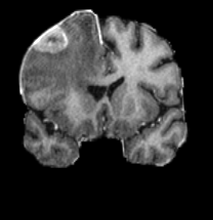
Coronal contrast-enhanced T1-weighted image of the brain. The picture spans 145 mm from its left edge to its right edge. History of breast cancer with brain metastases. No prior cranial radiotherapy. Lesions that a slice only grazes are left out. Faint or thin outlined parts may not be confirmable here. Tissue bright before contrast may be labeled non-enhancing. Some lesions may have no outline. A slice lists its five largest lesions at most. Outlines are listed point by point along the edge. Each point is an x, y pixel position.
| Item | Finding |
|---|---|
| Lesion 1 | enhancing metastasis in the right frontal lobe, 44 × 20 mm, small non-enhancing parts; outline 64,18 67,19 60,26 60,27 69,38 69,45 67,46 67,48 60,50 58,52 51,53 50,52 41,52 40,50 36,49 34,46 29,53 28,58 22,66 22,61 25,56 25,53 35,40 39,38 48,29 54,25 56,25 |